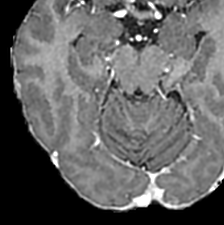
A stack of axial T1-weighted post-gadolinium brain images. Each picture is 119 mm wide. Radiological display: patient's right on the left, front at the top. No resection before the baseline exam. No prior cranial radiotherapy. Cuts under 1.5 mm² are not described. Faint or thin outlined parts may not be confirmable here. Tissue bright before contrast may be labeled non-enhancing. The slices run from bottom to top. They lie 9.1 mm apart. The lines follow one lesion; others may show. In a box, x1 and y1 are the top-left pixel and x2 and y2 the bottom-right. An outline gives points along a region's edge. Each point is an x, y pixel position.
Slice 1: the lesion has no outline here.
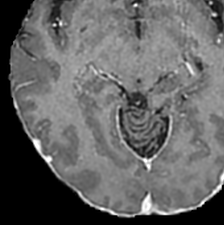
Slice 2: 4 mm, box x1=108 y1=209 x2=115 y2=215.
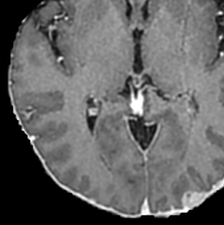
Slice 3: 64 mm long and up to 2 mm thick, outline 36,149 45,160 45,164 49,170 59,182 100,205 105,207 112,207 124,214 131,214 135,217 123,218 110,211 102,210 93,205 90,205 74,194 71,194 62,189 45,171 42,162 34,150.
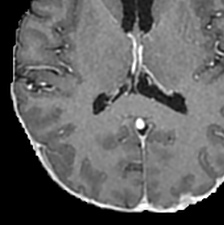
Slice 4: 86 mm long and up to 3 mm thick, outline 13,82 13,91 16,94 18,112 32,139 37,143 42,157 49,168 58,179 72,191 83,194 86,198 93,199 104,205 114,206 115,209 97,207 82,201 65,191 51,179 48,172 39,161 25,133 25,129 18,121 10,93 10,85.
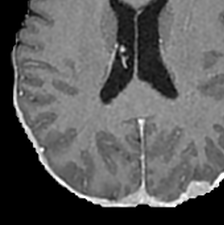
Slice 5: 94 mm long and up to 4 mm thick, (103, 202).
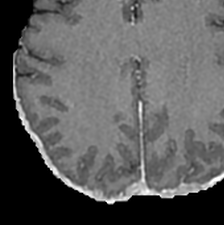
Slice 6: 89 mm long and up to 5 mm thick, outline 13,73 16,73 16,94 25,113 25,119 29,122 32,131 42,141 45,152 58,172 64,174 74,185 80,186 85,191 100,190 109,199 115,198 123,193 123,201 115,203 96,201 68,187 56,178 45,165 35,143 18,118 13,97.
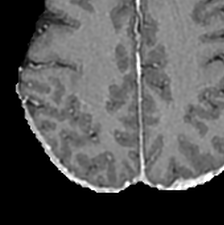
Slice 7: 70 mm long and up to 4 mm thick, outline 25,105 29,110 29,113 39,132 50,145 51,150 71,174 75,175 82,181 87,181 90,185 96,187 114,187 117,189 124,187 124,190 118,193 97,193 89,188 83,188 80,185 77,185 74,181 70,181 50,161 50,158 42,147 42,144 36,139 35,135 31,131 25,119 25,110 22,108.
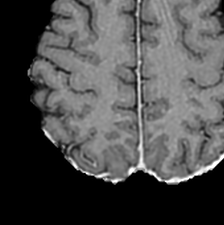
Slice 8: 51 mm from end to end in five parts, largest parts at outline 42,129 49,133 57,146 45,136 45,134 and outline 65,156 69,158 71,158 75,161 75,163 78,167 77,170 74,167 65,159 and outline 118,178 121,178 123,181 119,181 116,185 111,182 112,179 117,179.
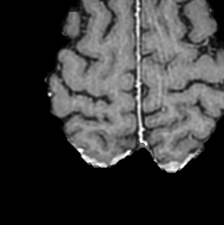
Slice 9: 25 mm from end to end in two parts, parts at outline 81,152 84,152 85,154 90,158 94,158 99,162 104,162 108,165 106,168 101,168 97,165 91,165 90,163 85,161 82,158 80,153 and outline 125,155 124,158 120,160 115,165 111,165 111,161 113,161 116,158 123,157.
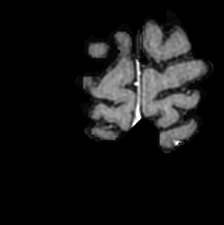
Slice 10: the lesion has no outline here.
There is a thin, surface-based enhancing metastasis over the right parieto-occipital region. It extends over 94 mm in the axial plane and 71 mm in height; volume 10 mL.